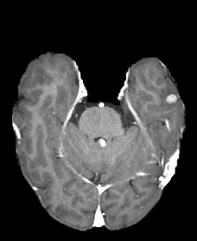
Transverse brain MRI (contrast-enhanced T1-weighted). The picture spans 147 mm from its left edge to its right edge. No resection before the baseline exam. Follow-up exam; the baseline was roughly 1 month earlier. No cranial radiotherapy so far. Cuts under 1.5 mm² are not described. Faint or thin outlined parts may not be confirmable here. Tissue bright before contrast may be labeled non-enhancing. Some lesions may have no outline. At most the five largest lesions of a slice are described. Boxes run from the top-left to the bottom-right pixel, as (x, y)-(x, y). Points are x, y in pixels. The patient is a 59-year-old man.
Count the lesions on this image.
Two: 8 × 6 mm near the midline and 10 × 8 mm in the left temporal lobe.
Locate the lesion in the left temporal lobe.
Box (166, 93)-(178, 104).